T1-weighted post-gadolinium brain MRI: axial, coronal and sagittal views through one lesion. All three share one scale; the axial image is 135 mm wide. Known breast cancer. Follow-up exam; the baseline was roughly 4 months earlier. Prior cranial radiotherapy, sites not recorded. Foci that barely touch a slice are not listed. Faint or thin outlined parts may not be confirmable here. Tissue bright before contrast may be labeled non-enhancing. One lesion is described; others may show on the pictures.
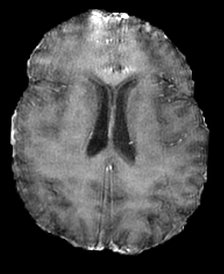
Axial: 28 mm long and up to 4 mm thick.
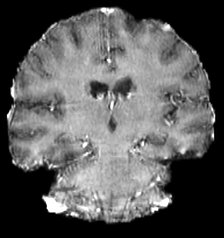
Coronal: 27 mm from end to end in two parts.
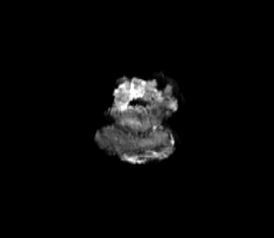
Sagittal: 30 × 25 mm.
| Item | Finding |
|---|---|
| Lesion | sheet-like enhancing lesion over the right temporoparietal region |
| Size | 28 mm in the axial plane and 30 mm in height, 1.0 mL |